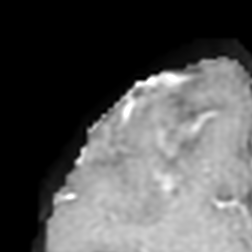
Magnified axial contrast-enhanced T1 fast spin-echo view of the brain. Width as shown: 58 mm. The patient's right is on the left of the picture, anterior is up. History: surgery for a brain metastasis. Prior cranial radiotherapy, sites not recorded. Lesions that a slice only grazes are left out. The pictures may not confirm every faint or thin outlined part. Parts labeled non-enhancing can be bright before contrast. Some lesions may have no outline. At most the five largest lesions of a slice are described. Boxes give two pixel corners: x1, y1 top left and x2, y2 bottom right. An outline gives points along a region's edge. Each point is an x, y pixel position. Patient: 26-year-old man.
Findings: There is a surgical cavity in the right frontal lobe, 13 × 9 mm on this slice. Position: outline 173,135 179,136 179,148 185,144 197,144 199,149 192,159 178,168 180,183 159,187 156,184 161,177 172,179 162,159 166,154 172,158 177,154 177,151 169,144 169,138. Enhancing tissue at the cavity margin in the right frontal lobe measures 9 × 4 mm in two parts. It is faint on this slice. In the picture: parts at outline 153,159 159,160 159,165 151,166 149,173 147,169 150,165 150,161 and box x1=161 y1=185 x2=172 y2=193. Enhancing tissue at the cavity margin in the right frontal lobe measures 6 × 2 mm. It is faint on this slice. In the picture: outline 209,117 212,117 214,119 213,123 206,124 203,127 202,131 198,135 194,135 193,130 195,127 203,120 205,120.
Impression: Enhancing tissue at the cavity margin in the right frontal lobe.